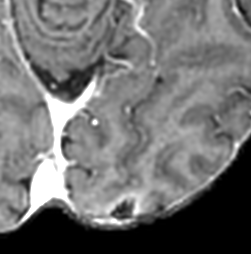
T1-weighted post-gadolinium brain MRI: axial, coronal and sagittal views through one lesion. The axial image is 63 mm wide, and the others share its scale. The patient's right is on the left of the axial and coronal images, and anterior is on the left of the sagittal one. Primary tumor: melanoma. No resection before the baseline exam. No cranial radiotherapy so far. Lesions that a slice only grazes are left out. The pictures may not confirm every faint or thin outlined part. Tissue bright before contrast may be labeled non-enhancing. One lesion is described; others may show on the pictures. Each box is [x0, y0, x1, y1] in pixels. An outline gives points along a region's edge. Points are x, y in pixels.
Axial: 10 × 8 mm in two parts, parts at outline 131,191 135,192 135,197 130,204 125,201 119,202 113,207 112,213 108,212 107,205 109,202 and outline 137,198 141,198 141,205 143,210 132,224 111,224 111,216 115,216 122,222 124,222 131,218 132,208.
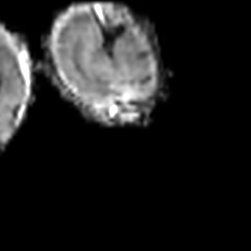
Coronal: 11 × 10 mm in two parts, parts at box [104, 82, 143, 108] and box [121, 113, 137, 122].
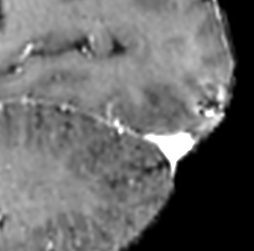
Sagittal: 12 × 10 mm in four parts, largest parts at outline 193,99 197,99 201,105 213,107 219,113 222,113 222,120 216,124 211,124 205,118 205,110 203,108 200,110 198,118 192,111 191,101 and box [199, 77, 210, 85] and box [215, 85, 227, 107].
{"lesion": "metastasis in the left occipital lobe", "size": "10 × 8 mm axial, 13 mm high, 0.24 mL"}